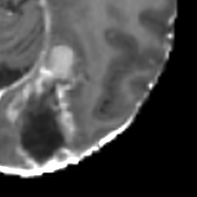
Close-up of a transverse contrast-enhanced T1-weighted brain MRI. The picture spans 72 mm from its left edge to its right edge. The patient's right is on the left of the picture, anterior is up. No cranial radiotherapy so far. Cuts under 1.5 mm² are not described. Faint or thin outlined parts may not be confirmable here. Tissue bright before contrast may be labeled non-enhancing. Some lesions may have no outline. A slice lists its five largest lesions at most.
{"cavity": "near the tentorium on the left, 45 × 24 mm", "lesion 1": "enhancing tissue at the cavity margin near the tentorium on the left, 29 × 16 mm in three parts", "lesion 2": "enhancing tissue at the cavity margin on the left, 15 mm long and up to 3 mm thick", "lesion 3": "enhancement along the surgical cavity near the tentorium on the left, 4 mm"}